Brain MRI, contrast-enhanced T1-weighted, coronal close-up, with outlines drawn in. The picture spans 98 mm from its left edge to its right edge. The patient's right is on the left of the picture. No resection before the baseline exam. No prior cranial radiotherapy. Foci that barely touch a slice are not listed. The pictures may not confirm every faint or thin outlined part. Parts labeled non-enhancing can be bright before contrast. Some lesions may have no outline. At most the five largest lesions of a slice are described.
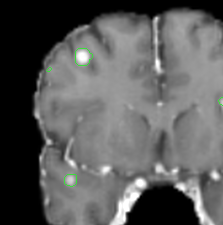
Green: tumor.
- There is a poorly enhancing lesion in the right frontal lobe, measuring 2 mm.
- An enhancing metastasis in the right temporal lobe measures 6 × 5 mm.
- An enhancing nodule in the right frontal lobe measures 8 × 8 mm.
- There is an enhancing metastasis in the left fronto-insular region, measuring 3 mm in the part shown.